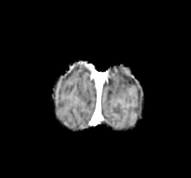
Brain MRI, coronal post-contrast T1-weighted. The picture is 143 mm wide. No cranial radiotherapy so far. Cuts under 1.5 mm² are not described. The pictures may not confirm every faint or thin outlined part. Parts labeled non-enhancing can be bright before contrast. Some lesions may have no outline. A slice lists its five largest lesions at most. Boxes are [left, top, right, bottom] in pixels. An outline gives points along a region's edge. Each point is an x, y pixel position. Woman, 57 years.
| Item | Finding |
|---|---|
| Lesions on this slice | 2 |
| Lesion 1 | thin, surface-based enhancing metastasis over the right parieto-occipital region, 23 mm long and up to 3 mm thick; outline 61,75 63,75 64,78 62,80 61,82 61,86 59,88 59,91 58,92 58,104 55,105 55,100 54,99 55,97 56,85 |
| Lesion 2 | thin, surface-based enhancing metastasis over the left parieto-occipital region, 21 mm from end to end in three parts; parts at box [123, 67, 131, 74] and box [131, 75, 134, 78] and (137, 82) |